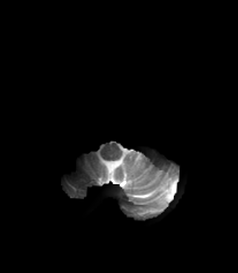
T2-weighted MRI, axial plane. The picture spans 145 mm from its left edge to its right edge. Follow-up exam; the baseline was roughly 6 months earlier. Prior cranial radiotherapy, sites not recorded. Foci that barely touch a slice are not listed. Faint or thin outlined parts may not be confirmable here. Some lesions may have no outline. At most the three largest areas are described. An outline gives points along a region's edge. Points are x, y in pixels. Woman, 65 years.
A lesion of 4 mm in the left cerebellar hemisphere has surrounding bright signal, in keeping with edema, over 26 × 17 mm. Extent of the bright signal: outline 177,171 184,176 181,198 169,209 159,211 157,204 152,198 154,189 166,176.